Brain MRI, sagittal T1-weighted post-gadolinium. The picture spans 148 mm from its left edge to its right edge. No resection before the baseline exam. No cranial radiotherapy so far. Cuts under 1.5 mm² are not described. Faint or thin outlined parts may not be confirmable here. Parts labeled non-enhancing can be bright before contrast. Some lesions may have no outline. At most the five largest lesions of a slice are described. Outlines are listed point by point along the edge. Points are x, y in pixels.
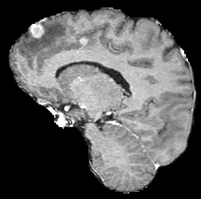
This slice shows two metastases. There is an enhancing lesion in the right frontal lobe, measuring 12 × 12 mm. Position: outline 36,24 41,24 45,30 45,34 40,39 33,38 29,30 32,25. An enhancing metastasis in the right frontal lobe measures 8 × 7 mm. In the picture: outline 83,36 87,37 88,39 88,44 85,46 82,46 79,41.